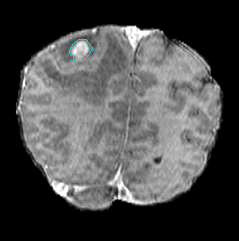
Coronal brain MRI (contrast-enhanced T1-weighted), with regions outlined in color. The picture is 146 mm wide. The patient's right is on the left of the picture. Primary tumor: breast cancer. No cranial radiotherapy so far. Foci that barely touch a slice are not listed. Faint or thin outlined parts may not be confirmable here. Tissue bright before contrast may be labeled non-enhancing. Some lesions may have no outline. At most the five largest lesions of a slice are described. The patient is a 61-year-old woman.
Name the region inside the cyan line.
A metastasis in the right frontoparietal region measures 14 × 12 mm.